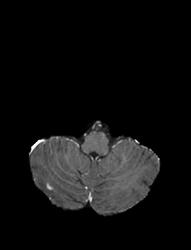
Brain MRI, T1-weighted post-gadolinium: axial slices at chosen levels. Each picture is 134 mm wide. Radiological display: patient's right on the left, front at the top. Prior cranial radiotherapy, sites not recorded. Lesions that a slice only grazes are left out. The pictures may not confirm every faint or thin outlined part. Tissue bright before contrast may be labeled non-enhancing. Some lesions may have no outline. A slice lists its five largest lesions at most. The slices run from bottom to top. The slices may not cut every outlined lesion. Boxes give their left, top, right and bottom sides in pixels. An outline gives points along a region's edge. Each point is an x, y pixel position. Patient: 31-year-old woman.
Slice 1: Enhancing metastasis in the right cerebellar hemisphere, 7 × 4 mm.
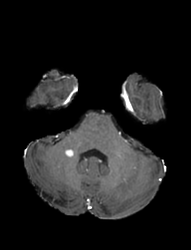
Slice 2: Enhancing lesion in the right cerebellar hemisphere, 7 × 6 mm.
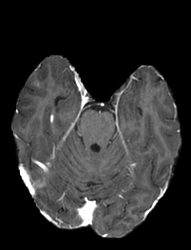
Slice 3: Enhancing lesion in the right temporal lobe, 7 × 4 mm.
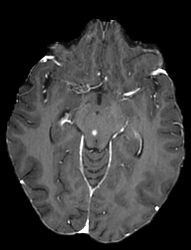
Slice 4: Enhancing metastasis near the midline, 5 × 5 mm; lesion in the left temporoparietal region, 2 mm, box left=160, top=191, right=162, bottom=194.
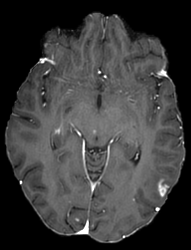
Slice 5: Metastasis in the right occipital lobe, 4 mm; enhancing nodule near the midline, 2 mm; lesion in the left temporo-occipital region, 3 mm, box left=132, top=198, right=135, bottom=201; enhancing lesion in the left temporoparietal region, 13 × 9 mm.
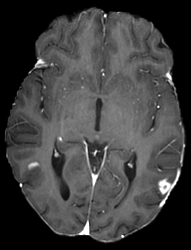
Slice 6: Enhancing lesion in the right temporal lobe, 9 × 5 mm; enhancing metastasis in the right deep gray matter, 2 mm; poorly enhancing lesion in the left frontal lobe, 2 mm, box left=155, top=63, right=157, bottom=65; metastatic lesion in the left temporoparietal region, 12 × 12 mm.
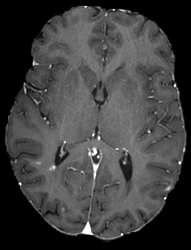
Slice 7: Metastatic lesion in the right temporal lobe, 4 mm; enhancing lesion in the right cerebral hemisphere, 5 × 5 mm; lesion in the right parieto-occipital region, 2 mm, box left=62, top=208, right=65, bottom=211; poorly enhancing lesion near the midline, 2 mm, box left=94, top=85, right=96, bottom=88; metastasis in the left temporoparietal region, 10 × 4 mm.
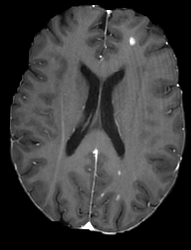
Slice 8: Enhancing metastasis in the paramedian parieto-occipital region, 3 mm; enhancing lesion in the left parieto-occipital region, 4 mm; metastasis in the left parietal lobe, 4 mm; enhancing metastasis in the left frontal lobe, 6 × 6 mm.
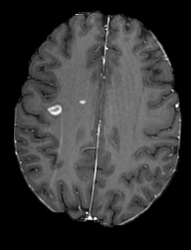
Slice 9: Enhancing metastasis in the right frontal lobe, 11 × 8 mm; enhancing nodule in the right frontal lobe, 5 mm.
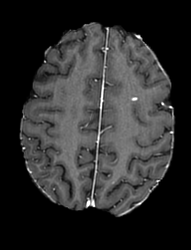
Slice 10: Metastasis in the left parietal lobe, 2 mm; enhancing lesion in the left frontal lobe, 5 × 4 mm.
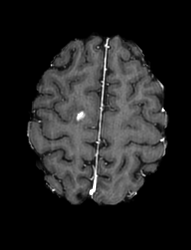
Slice 11: Enhancing metastasis in the right frontal lobe, 9 × 6 mm.
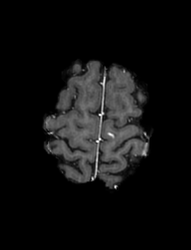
Slice 12: Metastasis in the left cerebral hemisphere, 6 × 4 mm.
Outlined metastases on these slices: 23. The largest by volume, 13 × 9 mm, is in the left temporoparietal region.